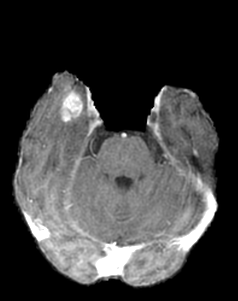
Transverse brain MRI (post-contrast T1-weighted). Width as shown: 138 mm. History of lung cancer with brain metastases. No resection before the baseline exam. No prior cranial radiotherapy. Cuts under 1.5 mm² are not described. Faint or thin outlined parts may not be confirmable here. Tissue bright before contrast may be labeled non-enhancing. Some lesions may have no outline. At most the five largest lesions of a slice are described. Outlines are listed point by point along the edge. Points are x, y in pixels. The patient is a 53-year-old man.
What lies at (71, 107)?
There is a metastatic lesion in the right temporal lobe, measuring 21 × 14 mm. It has a part labeled non-enhancing.
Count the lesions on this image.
One: 21 × 14 mm in the right temporal lobe.